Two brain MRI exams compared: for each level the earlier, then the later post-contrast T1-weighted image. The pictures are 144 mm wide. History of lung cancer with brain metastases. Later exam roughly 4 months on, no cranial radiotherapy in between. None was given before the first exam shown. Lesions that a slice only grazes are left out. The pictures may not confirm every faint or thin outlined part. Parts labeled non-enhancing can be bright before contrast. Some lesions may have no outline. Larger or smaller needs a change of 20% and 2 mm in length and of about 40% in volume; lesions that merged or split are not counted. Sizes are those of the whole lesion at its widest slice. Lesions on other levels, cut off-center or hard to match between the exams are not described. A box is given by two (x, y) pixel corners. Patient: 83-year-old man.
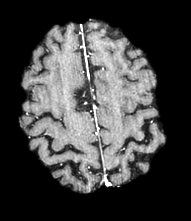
Level 1, earlier: lesion in the right frontal lobe, 2 mm, faint, box (64, 117)-(66, 120).
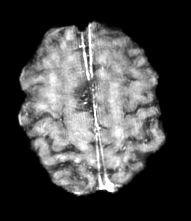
Level 1, later: the lesion in the right frontal lobe is no longer outlined (previously 2 mm).
- Outlined metastases on the whole exam: one earlier, none now.
- Their total volume went from 0.002 to 0 mL.
- Among the lesions described: one no longer outlined.